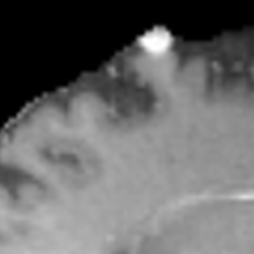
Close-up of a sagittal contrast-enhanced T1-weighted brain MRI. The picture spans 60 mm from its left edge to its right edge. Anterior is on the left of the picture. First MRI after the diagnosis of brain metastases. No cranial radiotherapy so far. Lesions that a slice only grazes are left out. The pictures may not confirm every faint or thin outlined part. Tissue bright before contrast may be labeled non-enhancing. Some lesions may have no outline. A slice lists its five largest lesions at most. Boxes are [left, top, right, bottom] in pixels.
An enhancing lesion in the right frontal region measures 9 × 8 mm. Location in the picture: box [136, 26, 175, 56].